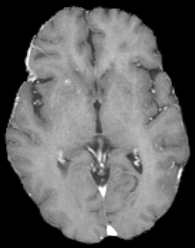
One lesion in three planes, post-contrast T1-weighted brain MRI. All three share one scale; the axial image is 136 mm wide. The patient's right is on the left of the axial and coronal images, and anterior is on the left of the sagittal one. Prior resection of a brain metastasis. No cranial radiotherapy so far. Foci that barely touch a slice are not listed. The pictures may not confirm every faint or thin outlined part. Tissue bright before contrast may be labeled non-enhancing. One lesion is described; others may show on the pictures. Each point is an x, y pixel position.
Axial: 6 × 5 mm, faint, (67, 81).
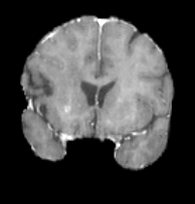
Coronal: 6 × 6 mm, (66, 108).
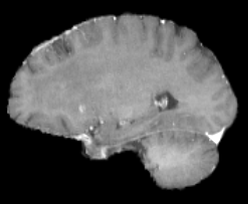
Sagittal: 6 × 6 mm, faint, (81, 107).
The images show an enhancing metastasis in the right deep gray matter. It measures 6 × 5 mm in the axial plane and 5 mm in total height, with a volume of 0.09 mL.